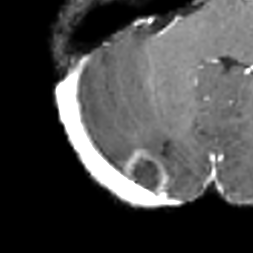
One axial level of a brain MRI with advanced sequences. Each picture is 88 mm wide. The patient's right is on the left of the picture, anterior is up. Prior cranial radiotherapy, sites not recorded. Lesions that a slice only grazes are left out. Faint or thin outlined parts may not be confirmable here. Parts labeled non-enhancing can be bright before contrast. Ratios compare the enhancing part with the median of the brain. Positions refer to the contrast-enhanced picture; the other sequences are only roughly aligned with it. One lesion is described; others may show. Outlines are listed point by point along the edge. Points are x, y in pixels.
T1-weighted post-gadolinium image.
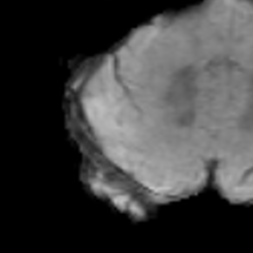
Susceptibility-weighted image.
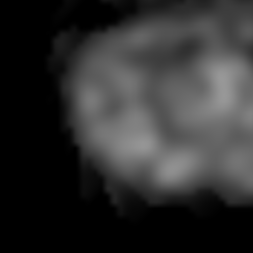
Arterial spin labeling perfusion image.
There is a ring-enhancing metastasis in the right cerebellar hemisphere, measuring 18 × 15 mm. A rim of enhancement surrounds a non-enhancing core. Position: outline 135,149 150,149 163,161 169,173 169,183 163,195 143,193 140,188 125,181 123,167. The ASL signal of the enhancing part is about 1.1 times that of brain.